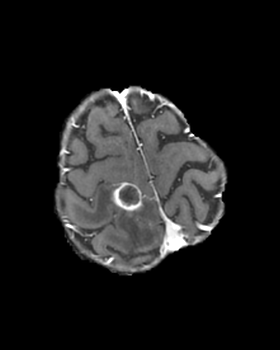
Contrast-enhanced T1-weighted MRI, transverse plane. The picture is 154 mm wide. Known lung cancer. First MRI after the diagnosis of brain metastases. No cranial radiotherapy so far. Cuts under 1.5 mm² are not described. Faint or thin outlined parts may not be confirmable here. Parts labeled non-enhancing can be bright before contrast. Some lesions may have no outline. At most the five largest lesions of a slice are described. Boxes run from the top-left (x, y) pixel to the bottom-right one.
In the right frontoparietal region there is an enhancing metastasis, 20 × 16 mm. A rim of enhancement surrounds a non-enhancing core. Position: box (111, 181) to (145, 212).